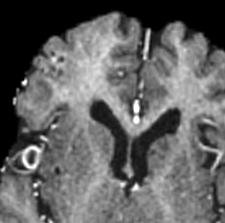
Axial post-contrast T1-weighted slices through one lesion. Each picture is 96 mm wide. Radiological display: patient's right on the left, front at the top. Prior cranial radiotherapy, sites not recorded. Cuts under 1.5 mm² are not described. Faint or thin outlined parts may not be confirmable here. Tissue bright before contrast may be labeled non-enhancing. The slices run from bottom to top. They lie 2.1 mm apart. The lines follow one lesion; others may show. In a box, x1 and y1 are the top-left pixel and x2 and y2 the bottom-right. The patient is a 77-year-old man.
Slice 1: the lesion has no outline here.
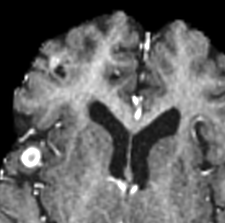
Slice 2: 2 mm, box x1=55 y1=55 x2=60 y2=59.
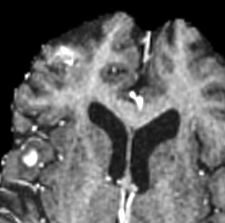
Slice 3: 11 × 10 mm, with a non-enhancing core, box x1=52 y1=45 x2=78 y2=67.
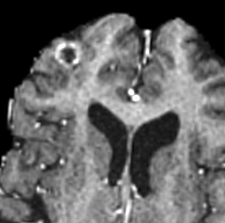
Slice 4: 12 × 12 mm, with a non-enhancing core, box x1=57 y1=41 x2=81 y2=69.
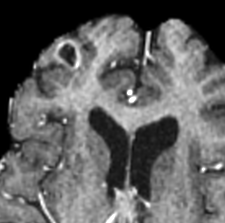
Slice 5: 14 × 12 mm, with a non-enhancing core, box x1=55 y1=39 x2=82 y2=70.
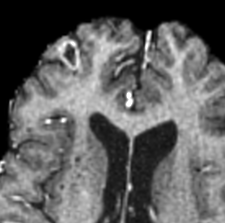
Slice 6: 14 × 11 mm, with a non-enhancing core, box x1=55 y1=39 x2=82 y2=69.
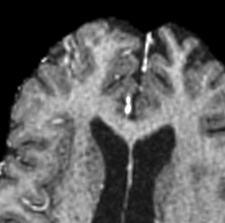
Slice 7: 10 × 7 mm, box x1=63 y1=42 x2=78 y2=64.
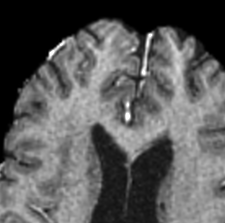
Slice 8: the lesion has no outline here.
- The images show a centrally non-enhancing metastasis in the right frontal lobe.
- Overall size: 14 × 12 mm axially, 14 mm craniocaudally; volume 0.90 mL.
- About 32% of the lesion does not enhance.